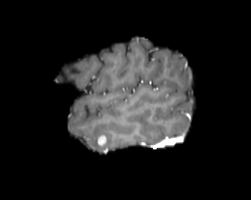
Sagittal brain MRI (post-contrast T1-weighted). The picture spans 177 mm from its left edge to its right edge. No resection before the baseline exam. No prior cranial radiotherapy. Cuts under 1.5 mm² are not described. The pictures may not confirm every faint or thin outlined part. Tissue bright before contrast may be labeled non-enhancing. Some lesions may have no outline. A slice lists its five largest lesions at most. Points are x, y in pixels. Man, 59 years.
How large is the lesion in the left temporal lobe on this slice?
About 9 × 8 mm.
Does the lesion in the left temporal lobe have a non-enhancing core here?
No non-enhancing core is outlined in it.